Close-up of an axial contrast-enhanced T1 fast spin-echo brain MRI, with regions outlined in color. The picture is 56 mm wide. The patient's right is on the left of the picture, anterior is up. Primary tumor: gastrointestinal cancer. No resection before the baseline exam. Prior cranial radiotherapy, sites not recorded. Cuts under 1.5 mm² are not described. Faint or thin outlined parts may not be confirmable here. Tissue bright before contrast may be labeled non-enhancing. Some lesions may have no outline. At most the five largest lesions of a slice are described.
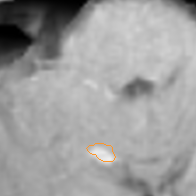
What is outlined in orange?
An enhancing lesion near the tentorium on the right measures 8 × 5 mm.